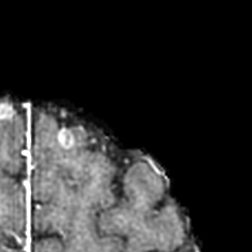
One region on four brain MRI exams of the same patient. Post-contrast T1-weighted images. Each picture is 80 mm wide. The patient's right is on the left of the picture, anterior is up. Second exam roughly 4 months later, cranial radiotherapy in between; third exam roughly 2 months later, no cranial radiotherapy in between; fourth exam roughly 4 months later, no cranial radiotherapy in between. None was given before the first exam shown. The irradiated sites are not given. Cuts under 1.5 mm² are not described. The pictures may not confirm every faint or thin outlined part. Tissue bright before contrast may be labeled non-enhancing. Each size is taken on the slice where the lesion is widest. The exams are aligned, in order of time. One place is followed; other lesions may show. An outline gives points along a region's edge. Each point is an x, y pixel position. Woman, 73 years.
First exam: 8 × 6 mm, 0.15 mL, outline (60, 127) (72, 128) (75, 145) (70, 150) (61, 149) (57, 143) (57, 130).
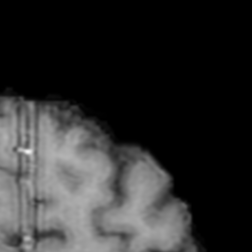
Second exam: no lesion outlined at this place.
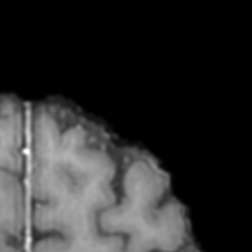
Third exam: no lesion outlined at this place.
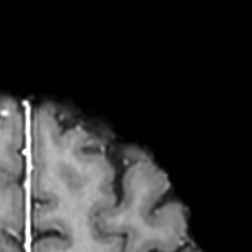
Fourth exam: no lesion outlined at this place.
- A lesion in the left frontal lobe is followed.
- On the second exam, it has no outline now; it measured 8 mm.
- On the third exam, it still has no outline.
- On the fourth exam, it still has no outline.